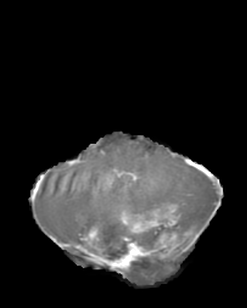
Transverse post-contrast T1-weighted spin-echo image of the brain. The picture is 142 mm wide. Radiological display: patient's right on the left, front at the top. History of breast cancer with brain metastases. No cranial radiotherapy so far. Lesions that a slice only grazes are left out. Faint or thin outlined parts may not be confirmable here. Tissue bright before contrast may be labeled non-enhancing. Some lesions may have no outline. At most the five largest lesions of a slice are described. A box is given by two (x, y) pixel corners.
A resection cavity of 58 × 28 mm lies in the medial cerebellum, mostly on the right. Position: parts at box (85, 205)-(182, 260) and box (158, 229)-(178, 247).